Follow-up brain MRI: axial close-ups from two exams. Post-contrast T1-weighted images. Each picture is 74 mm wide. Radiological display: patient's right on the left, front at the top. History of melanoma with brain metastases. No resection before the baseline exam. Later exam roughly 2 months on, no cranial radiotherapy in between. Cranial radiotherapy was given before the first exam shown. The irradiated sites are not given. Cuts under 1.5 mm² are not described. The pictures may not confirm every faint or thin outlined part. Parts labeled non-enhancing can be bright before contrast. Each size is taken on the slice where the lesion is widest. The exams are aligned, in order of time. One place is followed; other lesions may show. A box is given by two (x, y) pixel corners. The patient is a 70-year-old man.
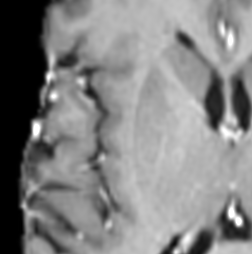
First exam: 4 mm, 0.03 mL, box (47, 90)-(59, 102).
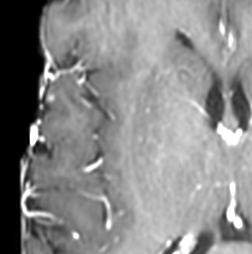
Second exam: 4 mm, 0.01 mL, box (45, 93)-(56, 102).
- Target: a metastasis in the right frontal lobe.
- On the second exam, it measures 4 mm against 4 mm before (volume 0.03 to 0.01 mL).